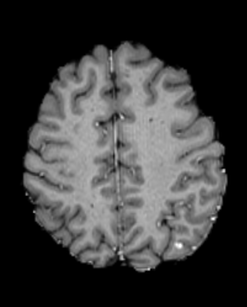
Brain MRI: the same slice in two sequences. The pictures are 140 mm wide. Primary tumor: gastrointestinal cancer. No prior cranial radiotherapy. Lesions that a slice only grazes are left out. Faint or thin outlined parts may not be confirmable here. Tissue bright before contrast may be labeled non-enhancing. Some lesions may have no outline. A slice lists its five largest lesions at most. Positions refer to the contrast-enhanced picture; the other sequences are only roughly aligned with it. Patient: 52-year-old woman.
Contrast-enhanced T1-weighted image.
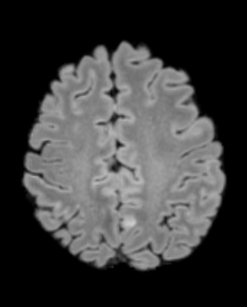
T2 FLAIR image.
Findings: In the left parieto-occipital region there is a metastasis, 6 × 5 mm. No surrounding edema is seen on this slice.
Impression: Enhancing lesion in the left parieto-occipital region.